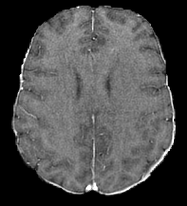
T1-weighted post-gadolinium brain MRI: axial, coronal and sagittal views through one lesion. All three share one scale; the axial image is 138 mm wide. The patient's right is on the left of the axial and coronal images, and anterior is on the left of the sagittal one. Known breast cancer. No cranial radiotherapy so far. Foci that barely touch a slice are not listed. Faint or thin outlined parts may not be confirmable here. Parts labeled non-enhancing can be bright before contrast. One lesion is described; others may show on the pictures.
Axial: 124 mm from end to end in two parts.
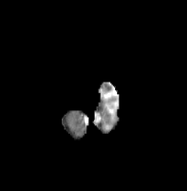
Coronal: 36 × 19 mm.
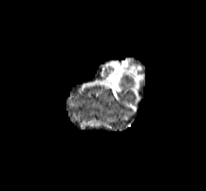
Sagittal: 50 mm from end to end in three parts.
The images show a thin, surface-based enhancing metastasis over the left cerebral hemisphere. It extends over 124 mm in the axial plane and 99 mm in height; volume 12 mL.